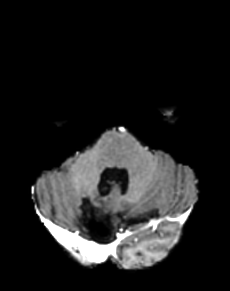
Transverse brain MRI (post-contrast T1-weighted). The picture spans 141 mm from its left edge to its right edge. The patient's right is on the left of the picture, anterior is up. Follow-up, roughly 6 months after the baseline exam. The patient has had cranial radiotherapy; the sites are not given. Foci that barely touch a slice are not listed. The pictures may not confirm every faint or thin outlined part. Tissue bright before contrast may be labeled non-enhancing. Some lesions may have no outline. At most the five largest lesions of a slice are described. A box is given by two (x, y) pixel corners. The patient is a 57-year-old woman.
- Postoperative cavity in the right posterior fossa, 54 × 33 mm. Position: box (75, 197)-(160, 247).